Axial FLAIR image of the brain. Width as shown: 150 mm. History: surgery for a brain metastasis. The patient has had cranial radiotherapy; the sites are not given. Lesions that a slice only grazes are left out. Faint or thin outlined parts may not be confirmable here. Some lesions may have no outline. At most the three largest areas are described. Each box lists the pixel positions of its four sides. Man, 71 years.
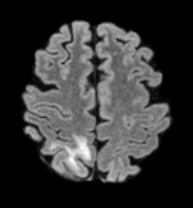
An area of bright signal 35 × 29 mm across, edema or treatment change, touches no outlined lesion on this slice. Extent of the bright signal: box left=49, top=134, right=93, bottom=171.